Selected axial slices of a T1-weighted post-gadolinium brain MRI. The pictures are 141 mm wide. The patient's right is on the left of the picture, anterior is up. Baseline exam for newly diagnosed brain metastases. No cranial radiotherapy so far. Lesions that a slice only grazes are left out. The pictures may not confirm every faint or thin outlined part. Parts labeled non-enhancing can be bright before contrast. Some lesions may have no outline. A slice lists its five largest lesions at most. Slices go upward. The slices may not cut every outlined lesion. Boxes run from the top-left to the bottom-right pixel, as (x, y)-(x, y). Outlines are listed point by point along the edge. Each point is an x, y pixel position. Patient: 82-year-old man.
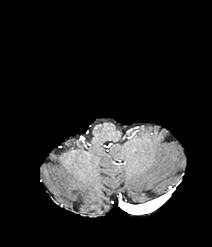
Slice 1: No metastasis recorded here.
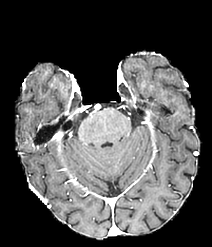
Slice 2: No lesion marked on this slice.
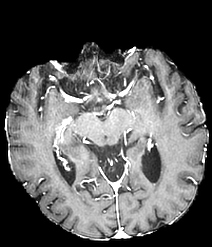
Slice 3: No metastasis recorded here.
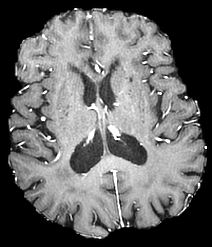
Slice 4: No metastasis is outlined at this level.
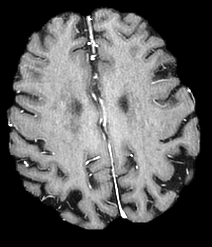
Slice 5: No lesion marked on this slice.
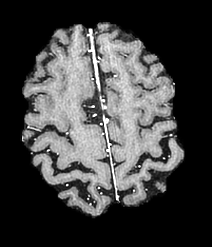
Slice 6: Enhancing lesion in the right frontal lobe, 2 mm.
- A single metastasis is outlined in the right frontal lobe: 2 mm, 0.01 mL.